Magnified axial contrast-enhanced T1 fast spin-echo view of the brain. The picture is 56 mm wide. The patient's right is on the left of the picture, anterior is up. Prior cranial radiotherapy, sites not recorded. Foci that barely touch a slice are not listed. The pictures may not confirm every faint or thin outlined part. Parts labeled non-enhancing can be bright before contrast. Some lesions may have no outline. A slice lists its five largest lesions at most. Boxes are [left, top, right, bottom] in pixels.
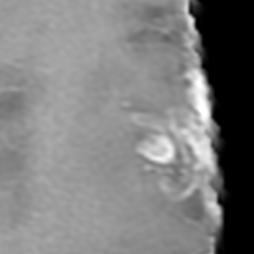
There is a surgical cavity in the left frontal lobe, 8 × 6 mm on this slice. Position: box [173, 160, 199, 192]. Enhancing tissue at the cavity margin, 20 mm long and up to 8 mm thick, lies in the left frontal lobe. Position: box [141, 117, 205, 205].